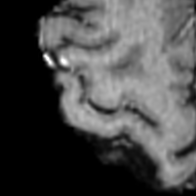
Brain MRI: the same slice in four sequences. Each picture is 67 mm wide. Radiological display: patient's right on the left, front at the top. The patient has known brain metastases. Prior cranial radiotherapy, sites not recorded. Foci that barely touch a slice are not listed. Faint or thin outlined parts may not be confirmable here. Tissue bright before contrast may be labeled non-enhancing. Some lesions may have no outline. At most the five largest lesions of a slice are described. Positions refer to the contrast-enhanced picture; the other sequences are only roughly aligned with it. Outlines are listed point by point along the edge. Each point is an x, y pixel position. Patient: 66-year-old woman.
T1-weighted post-gadolinium image.
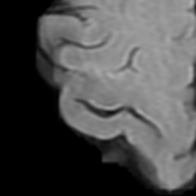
T2 FLAIR image.
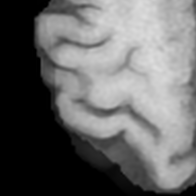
Pre-contrast T1-weighted image.
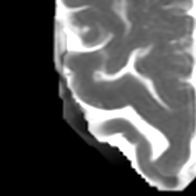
T2-weighted image.
Findings: There is a metastasis in the right frontoparietal region, measuring 5 × 3 mm. Position: outline (60, 54) (70, 61) (69, 68) (58, 63).
Impression: Enhancing lesion in the right frontoparietal region.